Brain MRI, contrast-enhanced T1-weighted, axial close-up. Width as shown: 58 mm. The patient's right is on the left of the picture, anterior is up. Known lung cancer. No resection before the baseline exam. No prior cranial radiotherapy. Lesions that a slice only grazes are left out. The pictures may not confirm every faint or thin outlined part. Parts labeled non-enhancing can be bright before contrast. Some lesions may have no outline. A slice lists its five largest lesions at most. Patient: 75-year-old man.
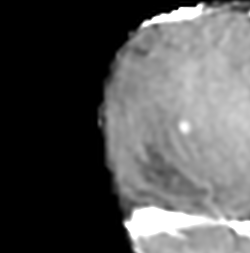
Findings: An enhancing metastasis in the right cerebellar hemisphere measures 4 mm.
Impression: Enhancing metastasis in the right cerebellar hemisphere.